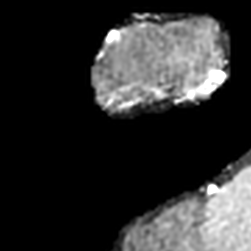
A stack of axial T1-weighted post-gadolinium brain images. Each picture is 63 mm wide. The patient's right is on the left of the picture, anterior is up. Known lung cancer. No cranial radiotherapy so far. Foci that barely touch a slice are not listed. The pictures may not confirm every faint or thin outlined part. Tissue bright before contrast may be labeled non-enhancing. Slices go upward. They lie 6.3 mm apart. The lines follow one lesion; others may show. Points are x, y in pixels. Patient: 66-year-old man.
Slice 1: the lesion has no outline here.
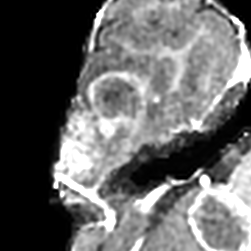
Slice 2: 32 × 18 mm, with a non-enhancing core, (116, 99).
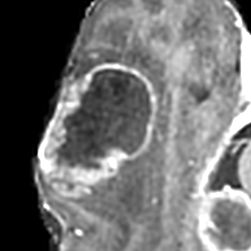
Slice 3: 38 × 25 mm, with a non-enhancing core, (106, 118).
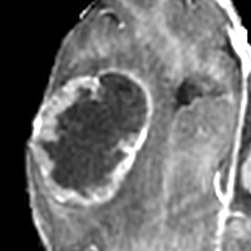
Slice 4: 39 × 27 mm, with a non-enhancing core, (92, 129).
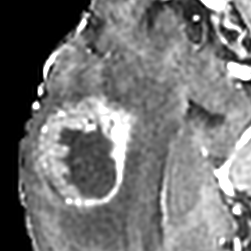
Slice 5: 29 × 24 mm, with a non-enhancing core, (84, 145).
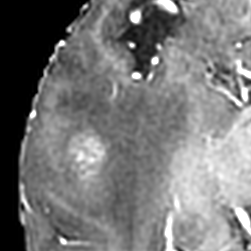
Slice 6: 14 × 10 mm, (87, 152).
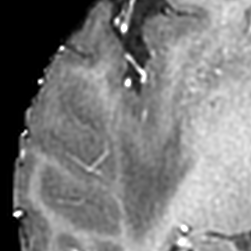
Slice 7: the lesion has no outline here.
The images show a ring-enhancing metastasis in the right temporal lobe. Overall size: 39 × 27 mm axially, 32 mm craniocaudally; volume 15 mL. The non-enhancing core makes up 45% of its volume.